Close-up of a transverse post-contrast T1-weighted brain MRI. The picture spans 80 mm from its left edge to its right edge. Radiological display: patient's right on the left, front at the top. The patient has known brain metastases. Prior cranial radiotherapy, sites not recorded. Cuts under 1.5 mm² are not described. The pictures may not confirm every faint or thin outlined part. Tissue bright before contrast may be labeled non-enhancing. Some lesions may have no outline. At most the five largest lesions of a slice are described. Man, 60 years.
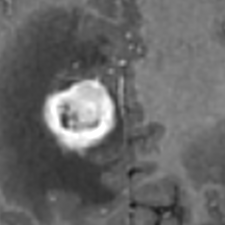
- A metastasis, 29 × 27 mm, lies in the right cerebral hemisphere. It is partly non-enhancing.